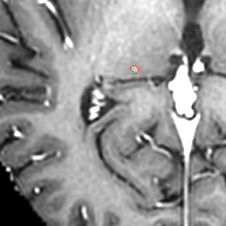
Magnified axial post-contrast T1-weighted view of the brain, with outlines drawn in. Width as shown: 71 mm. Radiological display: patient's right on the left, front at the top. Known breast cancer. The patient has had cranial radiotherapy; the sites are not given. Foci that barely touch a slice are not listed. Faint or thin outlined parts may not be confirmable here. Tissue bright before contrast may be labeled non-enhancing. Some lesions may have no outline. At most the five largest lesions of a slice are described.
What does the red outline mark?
There is a faint lesion in the right deep gray matter, measuring 3 mm.